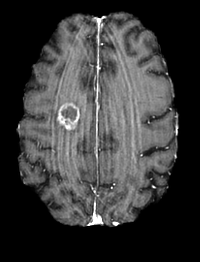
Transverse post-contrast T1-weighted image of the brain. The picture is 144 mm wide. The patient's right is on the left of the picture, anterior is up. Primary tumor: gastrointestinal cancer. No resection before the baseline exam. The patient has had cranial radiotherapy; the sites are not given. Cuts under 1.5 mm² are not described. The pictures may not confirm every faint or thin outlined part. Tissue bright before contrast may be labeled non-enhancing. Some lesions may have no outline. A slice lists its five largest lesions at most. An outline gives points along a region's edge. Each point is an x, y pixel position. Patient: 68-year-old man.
There is a ring-enhancing lesion in the right cerebral hemisphere, measuring 21 × 19 mm. It is partly non-enhancing. Position: outline (64, 103) (74, 103) (80, 108) (81, 117) (75, 130) (67, 131) (57, 122) (58, 109).